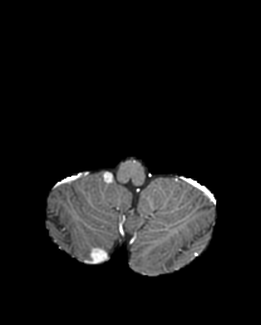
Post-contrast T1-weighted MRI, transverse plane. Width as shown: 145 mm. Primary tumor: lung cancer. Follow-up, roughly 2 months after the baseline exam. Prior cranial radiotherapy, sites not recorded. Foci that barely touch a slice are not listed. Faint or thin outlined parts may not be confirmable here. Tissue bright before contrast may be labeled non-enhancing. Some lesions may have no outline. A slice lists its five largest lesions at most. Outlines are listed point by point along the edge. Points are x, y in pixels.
{"lesions on this slice": 2, "lesion 1": "enhancing lesion in the right cerebellar hemisphere, 11 × 9 mm; outline (94, 247) (100, 247) (103, 250) (107, 251) (108, 259) (106, 261) (95, 263) (90, 258) (90, 252)", "lesion 2": "enhancing lesion in the right cerebellar hemisphere, 7 × 7 mm; outline (104, 172) (112, 173) (114, 176) (114, 181) (112, 183) (104, 183)"}